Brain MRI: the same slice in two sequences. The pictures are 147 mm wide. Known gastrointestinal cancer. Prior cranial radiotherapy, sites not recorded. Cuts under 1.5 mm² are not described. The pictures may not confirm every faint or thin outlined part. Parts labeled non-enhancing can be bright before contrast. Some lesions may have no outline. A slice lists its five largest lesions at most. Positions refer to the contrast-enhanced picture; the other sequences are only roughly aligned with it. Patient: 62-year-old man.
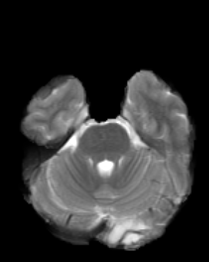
T2-weighted image.
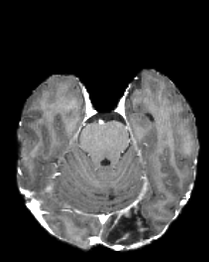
Contrast-enhanced T1-weighted image.
Findings: Postoperative cavity near the tentorium on the left, 32 × 25 mm. T2/FLAIR-bright signal of 14 × 5 mm, edema or treatment change, borders it.
Impression: Surgical cavity.